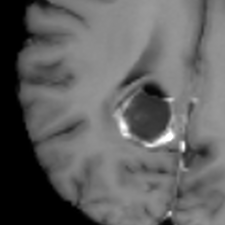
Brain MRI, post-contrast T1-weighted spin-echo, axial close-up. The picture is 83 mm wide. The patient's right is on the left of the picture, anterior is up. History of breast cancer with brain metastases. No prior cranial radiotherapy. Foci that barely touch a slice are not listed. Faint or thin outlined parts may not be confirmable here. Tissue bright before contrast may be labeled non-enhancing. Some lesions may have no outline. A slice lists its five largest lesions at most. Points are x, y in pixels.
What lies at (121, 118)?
There is enhancing tissue at the cavity margin in the right cerebral hemisphere, measuring 24 × 22 mm in two parts.